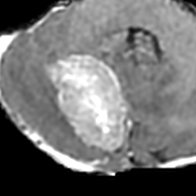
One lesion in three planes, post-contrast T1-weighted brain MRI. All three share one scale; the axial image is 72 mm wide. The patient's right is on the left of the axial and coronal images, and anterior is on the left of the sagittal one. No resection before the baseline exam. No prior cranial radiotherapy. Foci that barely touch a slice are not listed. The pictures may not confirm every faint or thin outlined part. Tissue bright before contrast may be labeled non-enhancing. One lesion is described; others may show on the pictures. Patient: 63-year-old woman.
Axial: 42 × 27 mm.
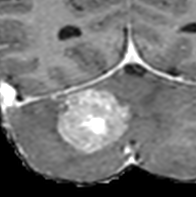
Coronal: 29 × 25 mm.
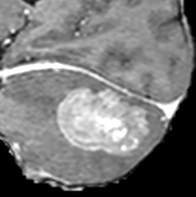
Sagittal: 36 × 25 mm.
There is an enhancing mass in the right cerebellar hemisphere. Overall size: 42 × 27 mm axially, 27 mm craniocaudally; volume 13 mL.